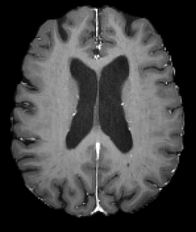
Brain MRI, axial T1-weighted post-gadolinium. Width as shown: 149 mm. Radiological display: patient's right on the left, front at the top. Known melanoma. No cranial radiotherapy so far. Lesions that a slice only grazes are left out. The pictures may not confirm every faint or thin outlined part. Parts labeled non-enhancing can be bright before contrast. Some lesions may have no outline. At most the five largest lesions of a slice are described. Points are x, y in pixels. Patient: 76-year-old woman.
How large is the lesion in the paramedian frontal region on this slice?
About 7 × 5 mm.
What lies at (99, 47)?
An enhancing lesion in the paramedian frontal region measures 7 × 5 mm.
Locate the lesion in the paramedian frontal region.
(99, 47).